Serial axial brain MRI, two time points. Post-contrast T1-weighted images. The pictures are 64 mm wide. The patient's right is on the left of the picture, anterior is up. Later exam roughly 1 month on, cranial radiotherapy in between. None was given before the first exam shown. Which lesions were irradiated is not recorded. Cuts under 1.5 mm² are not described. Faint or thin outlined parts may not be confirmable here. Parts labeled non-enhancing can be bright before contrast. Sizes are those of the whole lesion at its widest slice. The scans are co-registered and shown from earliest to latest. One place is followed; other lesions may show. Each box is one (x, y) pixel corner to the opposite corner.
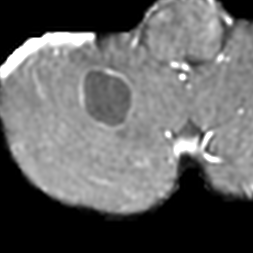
First exam: 19 × 13 mm, 2.0 mL, faint, box (77, 65) to (135, 130).
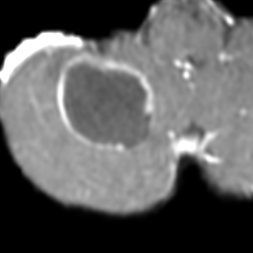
Second exam: 31 × 25 mm, 7.9 mL, faint, box (54, 50) to (157, 152).
A lesion in the right cerebellar hemisphere is followed. On the second exam, it is larger: 31 mm, previously 19 mm.